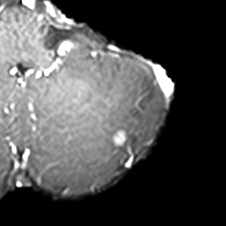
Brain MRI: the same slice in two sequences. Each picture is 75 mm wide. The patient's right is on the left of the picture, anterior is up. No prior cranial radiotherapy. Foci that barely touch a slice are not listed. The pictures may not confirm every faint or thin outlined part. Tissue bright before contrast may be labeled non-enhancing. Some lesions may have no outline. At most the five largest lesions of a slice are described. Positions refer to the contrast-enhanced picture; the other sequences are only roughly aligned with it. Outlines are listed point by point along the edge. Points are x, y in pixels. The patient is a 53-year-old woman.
Post-contrast T1-weighted image.
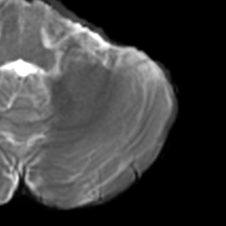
T2-weighted image.
In the left cerebellar hemisphere there is an enhancing lesion, 6 × 5 mm. Location in the picture: outline 119,128 127,134 127,141 122,146 115,146 112,136.